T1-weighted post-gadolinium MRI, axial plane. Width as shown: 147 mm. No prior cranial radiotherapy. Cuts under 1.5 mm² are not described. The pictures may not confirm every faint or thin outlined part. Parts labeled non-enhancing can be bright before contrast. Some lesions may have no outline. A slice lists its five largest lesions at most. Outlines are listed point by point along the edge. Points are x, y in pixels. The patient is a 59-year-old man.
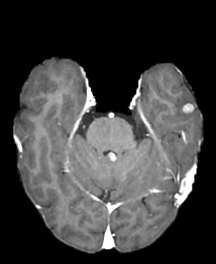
Two lesions are outlined on this slice. An enhancing lesion near the midline measures 8 × 7 mm. Position: outline 112,151 117,156 117,160 115,162 111,162 107,157 107,154. An enhancing nodule in the left temporal lobe measures 10 × 8 mm. Position: outline 187,102 195,105 195,110 192,113 185,114 182,112 182,106.